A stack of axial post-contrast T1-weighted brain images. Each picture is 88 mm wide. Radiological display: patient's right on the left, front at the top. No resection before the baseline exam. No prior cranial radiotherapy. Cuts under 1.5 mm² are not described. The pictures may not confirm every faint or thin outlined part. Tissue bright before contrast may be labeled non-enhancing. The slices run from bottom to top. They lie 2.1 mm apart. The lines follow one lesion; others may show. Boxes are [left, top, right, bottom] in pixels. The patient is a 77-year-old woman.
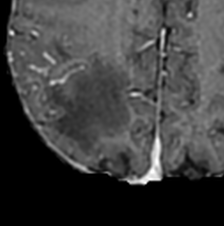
Slice 1: the lesion has no outline here.
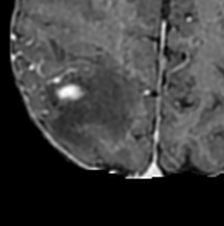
Slice 2: 14 × 9 mm in two parts, parts at box [54, 78, 61, 83] and box [54, 83, 85, 101].
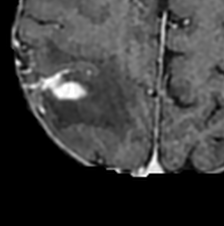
Slice 3: 19 × 12 mm, box [42, 71, 87, 101].
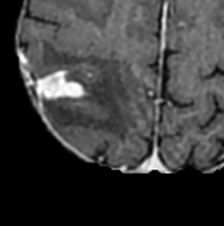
Slice 4: 20 × 13 mm, box [37, 69, 87, 101].
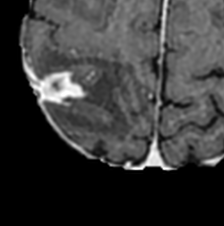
Slice 5: 20 × 14 mm, with a non-enhancing core, box [38, 72, 87, 104].
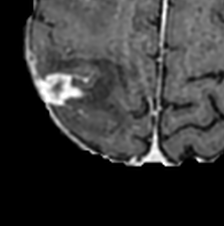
Slice 6: 17 × 13 mm, with a non-enhancing core, box [42, 72, 84, 104].
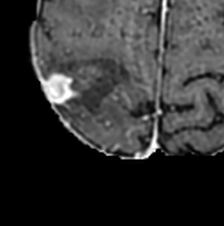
Slice 7: 14 × 12 mm, box [46, 72, 79, 103].
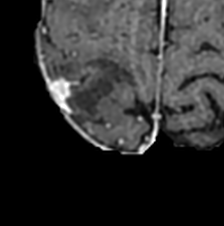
Slice 8: 10 × 9 mm, box [51, 77, 73, 101].
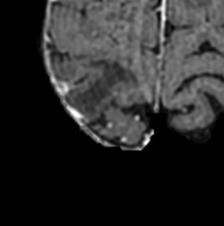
Slice 9: 3 mm, box [62, 85, 67, 91].
The images show a metastatic lesion in the right parietal lobe. It measures 20 × 14 mm in the axial plane and 17 mm in total height, with a volume of 1.9 mL. About 5% of the lesion does not enhance.